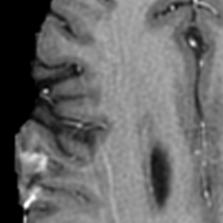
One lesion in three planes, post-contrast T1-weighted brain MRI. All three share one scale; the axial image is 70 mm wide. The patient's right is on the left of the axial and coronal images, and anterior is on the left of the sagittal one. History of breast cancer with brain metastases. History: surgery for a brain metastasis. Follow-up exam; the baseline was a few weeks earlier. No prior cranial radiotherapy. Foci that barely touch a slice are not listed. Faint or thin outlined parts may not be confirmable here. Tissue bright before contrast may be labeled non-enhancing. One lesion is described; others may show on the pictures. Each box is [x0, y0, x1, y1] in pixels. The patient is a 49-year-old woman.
Axial: 6 × 4 mm, box [35, 155, 46, 171].
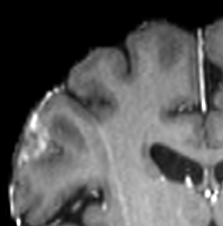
Coronal: 5 × 4 mm, box [30, 140, 46, 153].
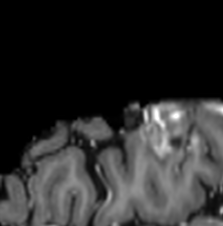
Sagittal: 6 × 4 mm, box [155, 140, 171, 155].
There is enhancing tissue at the cavity margin in the right frontoparietal region. It extends over 6 mm in the axial plane and 5 mm in height; volume 0.04 mL.